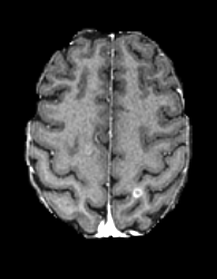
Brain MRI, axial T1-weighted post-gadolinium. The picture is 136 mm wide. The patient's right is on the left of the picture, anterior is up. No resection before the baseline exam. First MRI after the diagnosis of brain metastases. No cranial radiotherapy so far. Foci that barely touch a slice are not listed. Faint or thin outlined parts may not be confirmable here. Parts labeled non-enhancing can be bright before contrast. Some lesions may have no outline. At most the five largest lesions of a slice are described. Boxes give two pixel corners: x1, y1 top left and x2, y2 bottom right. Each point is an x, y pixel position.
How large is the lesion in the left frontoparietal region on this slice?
About 8 × 7 mm.
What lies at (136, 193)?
There is a metastasis in the left frontoparietal region, measuring 8 × 7 mm.